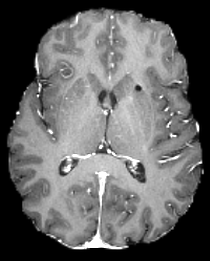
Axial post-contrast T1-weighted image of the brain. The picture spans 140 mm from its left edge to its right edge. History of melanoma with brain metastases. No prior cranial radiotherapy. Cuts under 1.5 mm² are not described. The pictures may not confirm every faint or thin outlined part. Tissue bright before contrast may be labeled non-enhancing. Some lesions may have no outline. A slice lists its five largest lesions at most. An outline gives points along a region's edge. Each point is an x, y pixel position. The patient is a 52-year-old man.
A lesion, 6 × 2 mm, lies in the left deep gray matter. Its enhancement is faint at this level. Position: outline 138,83 141,83 142,85 144,86 144,90 142,90 142,89.